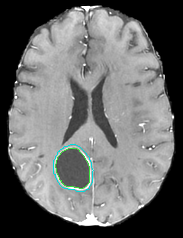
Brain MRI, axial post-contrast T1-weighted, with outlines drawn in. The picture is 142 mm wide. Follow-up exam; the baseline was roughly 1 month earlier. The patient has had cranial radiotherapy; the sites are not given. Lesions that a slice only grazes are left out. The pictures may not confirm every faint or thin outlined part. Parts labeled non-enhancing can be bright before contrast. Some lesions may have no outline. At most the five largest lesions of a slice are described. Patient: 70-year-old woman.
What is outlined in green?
The non-enhancing core, 32 × 25 mm.
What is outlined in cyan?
A ring-enhancing lesion, 38 × 30 mm, lies in the right parieto-occipital region. It enhances as a rim around a non-enhancing center.